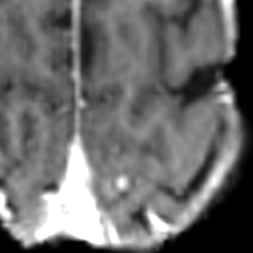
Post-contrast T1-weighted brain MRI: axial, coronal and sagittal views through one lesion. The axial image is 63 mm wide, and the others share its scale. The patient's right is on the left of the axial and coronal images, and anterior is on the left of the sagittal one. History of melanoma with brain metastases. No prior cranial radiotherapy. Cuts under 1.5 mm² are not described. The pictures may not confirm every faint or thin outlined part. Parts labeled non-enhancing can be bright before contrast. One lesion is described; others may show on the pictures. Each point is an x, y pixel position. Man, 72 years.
Axial: 5 × 5 mm, (120, 182).
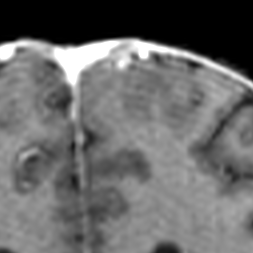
Coronal: 6 × 4 mm, (121, 64).
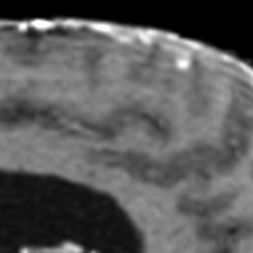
Sagittal: 6 × 5 mm, (184, 62).
The images show a metastasis in the left frontoparietal region. It measures 5 × 5 mm in the axial plane and 5 mm in total height, with a volume of 0.04 mL.